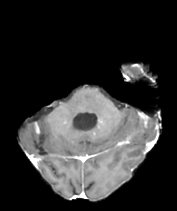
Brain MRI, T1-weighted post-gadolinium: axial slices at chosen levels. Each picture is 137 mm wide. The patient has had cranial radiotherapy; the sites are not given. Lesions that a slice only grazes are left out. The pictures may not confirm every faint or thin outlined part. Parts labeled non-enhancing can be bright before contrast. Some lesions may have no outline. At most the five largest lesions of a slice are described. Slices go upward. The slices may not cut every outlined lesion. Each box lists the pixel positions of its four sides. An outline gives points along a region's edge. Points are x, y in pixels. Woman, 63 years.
Slice 1: Enhancing metastasis in the right cerebellar hemisphere, 9 × 5 mm, (36, 127); faint lesion in the right cerebellar hemisphere, 3 mm, (65, 120); lesion in the left cerebellar hemisphere, 3 mm, (94, 133); enhancing lesion in the left posterior fossa, 7 × 4 mm in two parts, parts at (100, 121) and (98, 125).
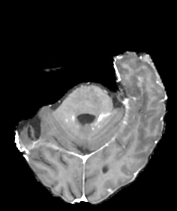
Slice 2: Enhancing metastasis in the right cerebellar hemisphere, 8 × 4 mm in two parts, parts at (66, 119) and (73, 117); enhancing metastasis in the left posterior fossa, 15 × 7 mm in two parts, parts at (102, 115) and (98, 125).
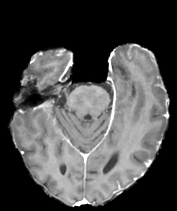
Slice 3: Thin, surface-based enhancing metastasis over the left parieto-occipital region, 35 mm from end to end in four parts, largest parts at (120, 188) and (135, 178) and (149, 162).
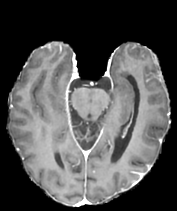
Slice 4: Poorly enhancing lesion in the paramedian occipital region, 4 mm, (93, 171); thin, surface-based enhancing metastasis over the left parieto-occipital region, 29 mm from end to end in three parts, parts at (121, 189) and (140, 174) and (148, 165).
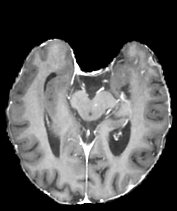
Slice 5: Metastasis near the midline, 4 mm, (95, 105); plaque-like enhancing deposit over the left parieto-occipital region, 20 mm from end to end in two parts, parts at (130, 187) and (143, 176).
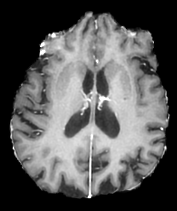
Slice 6: No metastasis recorded here.
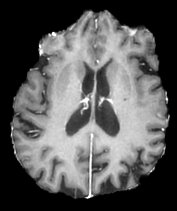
Slice 7: Faint lesion in the left parietal lobe, 4 mm, (158, 114).
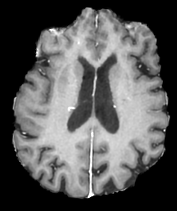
Slice 8: Enhancing lesion in the right frontal lobe, 2 mm, (78, 42).
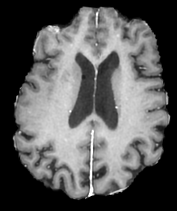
Slice 9: Poorly enhancing lesion in the right frontoparietal region, 2 mm, (64, 139).
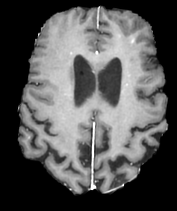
Slice 10: Lesion in the right fronto-insular region, 3 mm, (71, 53); lesion in the left cerebral hemisphere, 3 mm, (126, 84); enhancing nodule in the left frontal lobe, 5 × 4 mm, (132, 41).
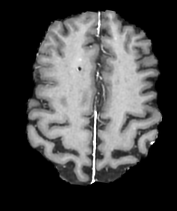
Slice 11: Lesion in the right frontal lobe, 2 mm, (80, 59).
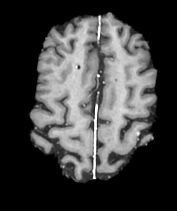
Slice 12: Enhancing lesion in the left frontal lobe, 4 mm, (137, 133).
- Outlined metastases on these slices: 15.
- The largest by volume, 35 × 8 mm, is over the left parieto-occipital region.